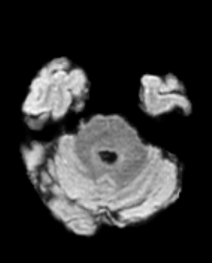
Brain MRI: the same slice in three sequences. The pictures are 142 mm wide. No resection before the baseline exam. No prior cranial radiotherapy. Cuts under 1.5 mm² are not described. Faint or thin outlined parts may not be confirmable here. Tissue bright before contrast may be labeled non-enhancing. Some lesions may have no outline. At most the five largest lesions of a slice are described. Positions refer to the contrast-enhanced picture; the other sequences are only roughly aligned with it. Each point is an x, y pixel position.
FLAIR image.
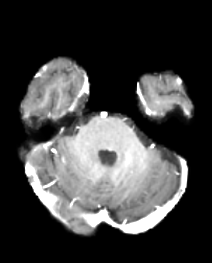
T1-weighted post-gadolinium image.
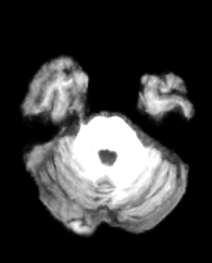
Unenhanced T1-weighted image.
- There is an enhancing metastasis in the right posterior fossa, measuring 7 × 4 mm. Position: (63, 159).